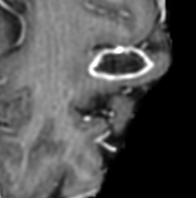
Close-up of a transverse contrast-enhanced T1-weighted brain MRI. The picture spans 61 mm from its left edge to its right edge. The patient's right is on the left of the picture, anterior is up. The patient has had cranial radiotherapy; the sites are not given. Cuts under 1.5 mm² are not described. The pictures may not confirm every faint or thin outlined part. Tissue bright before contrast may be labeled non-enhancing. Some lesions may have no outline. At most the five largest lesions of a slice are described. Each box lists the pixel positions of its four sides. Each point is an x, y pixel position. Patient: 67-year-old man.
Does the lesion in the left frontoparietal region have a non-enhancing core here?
Yes, a non-enhancing core is outlined in it.
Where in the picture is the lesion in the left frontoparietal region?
Box left=87, top=44, right=154, bottom=85.